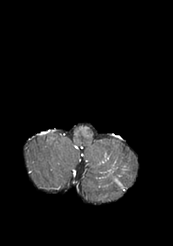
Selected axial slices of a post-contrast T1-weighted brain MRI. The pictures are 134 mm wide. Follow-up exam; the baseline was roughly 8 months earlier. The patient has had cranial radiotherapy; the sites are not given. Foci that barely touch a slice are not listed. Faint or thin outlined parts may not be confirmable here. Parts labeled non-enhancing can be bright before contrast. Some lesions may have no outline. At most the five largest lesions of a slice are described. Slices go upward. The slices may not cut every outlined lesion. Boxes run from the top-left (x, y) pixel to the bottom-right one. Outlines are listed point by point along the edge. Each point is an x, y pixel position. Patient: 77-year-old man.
Slice 1: No metastasis is outlined at this level.
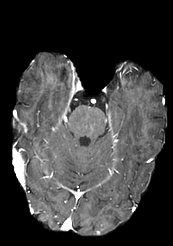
Slice 2: Metastasis near the tentorium on the right, 3 mm, box (54, 215) to (58, 218); enhancing lesion near the tentorium on the left, 7 × 3 mm in two parts, parts at box (96, 232) to (100, 234) and box (102, 229) to (105, 231).
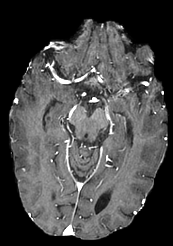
Slice 3: Enhancing metastasis in the right temporal lobe, 4 mm, box (22, 168) to (25, 172).
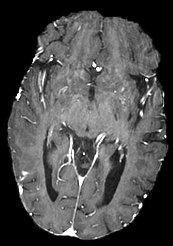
Slice 4: Metastasis in the right temporo-occipital region, 11 × 8 mm, outline 22,169 30,173 23,181 19,181 23,176.
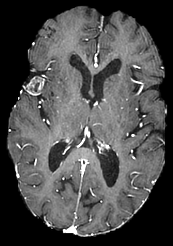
Slice 5: Enhancing lesion in the right frontotemporal region, 17 × 13 mm, box (26, 76) to (44, 96).
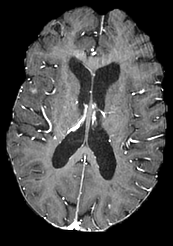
Slice 6: Enhancing lesion in the right frontotemporal region, 6 × 5 mm, box (30, 87) to (37, 94); ring-enhancing metastasis in the right frontal lobe, 14 × 9 mm, box (51, 22) to (64, 36); enhancing metastasis in the left parieto-occipital region, 4 mm, box (108, 204) to (111, 209).
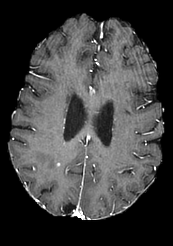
Slice 7: Metastasis in the right parietal lobe, 4 mm, box (57, 163) to (61, 167).
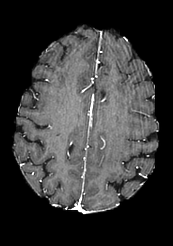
Slice 8: No metastasis is outlined at this level.
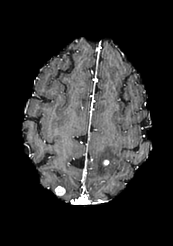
Slice 9: Enhancing lesion in the right parietal lobe, 10 × 10 mm, box (55, 186) to (66, 196); enhancing nodule in the left frontoparietal region, 7 × 5 mm, box (103, 159) to (109, 167).
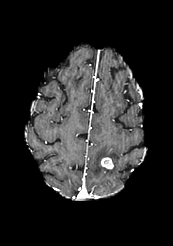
Slice 10: Enhancing lesion in the left frontoparietal region, 12 × 10 mm, box (100, 157) to (115, 169).
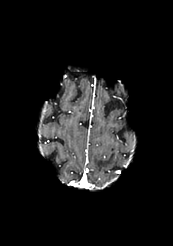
Slice 11: No metastasis is outlined at this level.
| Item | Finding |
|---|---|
| Metastases | 10, total 3.0 mL |
| Largest by volume | 17 × 13 mm in the right frontotemporal region |